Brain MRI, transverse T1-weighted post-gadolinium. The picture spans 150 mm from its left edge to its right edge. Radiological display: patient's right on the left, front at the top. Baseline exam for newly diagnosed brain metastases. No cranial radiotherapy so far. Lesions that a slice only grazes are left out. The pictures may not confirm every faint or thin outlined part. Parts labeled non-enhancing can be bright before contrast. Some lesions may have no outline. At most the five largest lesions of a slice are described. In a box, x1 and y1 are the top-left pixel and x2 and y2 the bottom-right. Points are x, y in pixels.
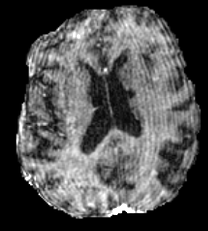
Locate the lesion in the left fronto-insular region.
Box x1=152 y1=78 x2=156 y2=81.
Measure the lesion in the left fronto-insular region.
About 3 mm.